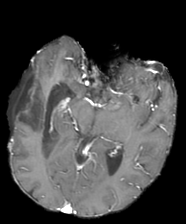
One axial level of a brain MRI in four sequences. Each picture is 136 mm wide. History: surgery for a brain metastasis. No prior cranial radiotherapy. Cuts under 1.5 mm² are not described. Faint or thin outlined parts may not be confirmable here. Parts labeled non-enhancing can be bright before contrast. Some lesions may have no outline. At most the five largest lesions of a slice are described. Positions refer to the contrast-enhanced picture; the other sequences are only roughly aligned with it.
Post-contrast T1-weighted image.
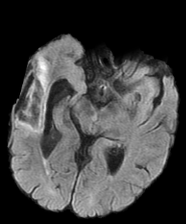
T2 FLAIR image.
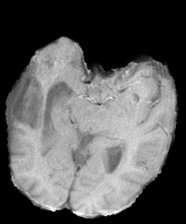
Pre-contrast T1-weighted image.
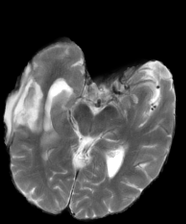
T2-weighted image.
Postoperative cavity in the right temporal lobe, 36 × 19 mm. T2/FLAIR-bright signal of 24 × 9 mm, edema or treatment change, borders it.